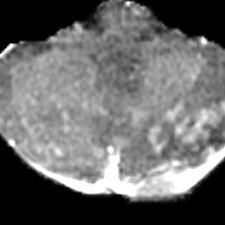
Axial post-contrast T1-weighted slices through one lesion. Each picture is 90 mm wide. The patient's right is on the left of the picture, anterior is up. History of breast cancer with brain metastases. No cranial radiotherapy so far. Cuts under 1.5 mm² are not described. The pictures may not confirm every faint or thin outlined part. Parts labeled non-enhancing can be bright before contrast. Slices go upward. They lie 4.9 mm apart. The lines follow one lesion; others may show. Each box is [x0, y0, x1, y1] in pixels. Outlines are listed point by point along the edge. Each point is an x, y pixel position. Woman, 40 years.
Slice 1: the lesion has no outline here.
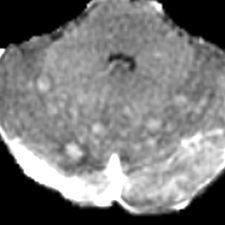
Slice 2: 3 mm, box [52, 107, 58, 114].
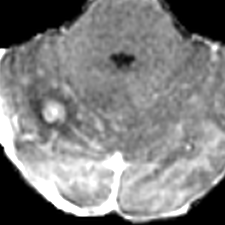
Slice 3: 34 × 17 mm in six parts, largest parts at outline 48,101 58,101 64,106 66,112 64,122 47,124 41,117 41,110 and outline 93,138 99,138 99,142 103,144 103,148 88,147 87,142 and outline 96,118 104,125 105,127 104,131 100,131 98,129 97,124 94,120.
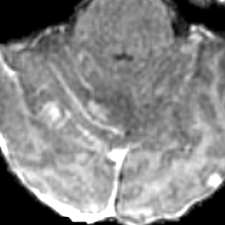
Slice 4: 42 × 26 mm in four parts, largest parts at outline 48,101 58,101 63,111 70,112 71,117 64,124 48,125 40,113 41,106 and outline 50,64 57,66 58,70 63,74 66,86 76,95 77,100 82,102 84,108 90,101 97,101 103,105 107,110 107,120 103,123 115,126 124,132 124,137 113,135 110,131 89,124 82,117 80,110 71,105 69,97 64,93 62,83 58,82 48,70 and outline 77,124 82,124 85,129 92,131 101,141 106,143 106,152 100,152 85,136 80,134 76,129.
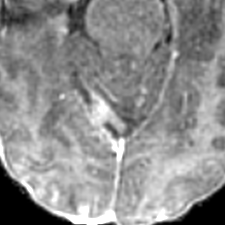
Slice 5: 21 × 12 mm, outline 88,89 92,89 101,99 105,100 115,109 117,117 122,123 122,129 108,126 107,129 110,134 101,135 89,125 83,117 82,107 89,102.
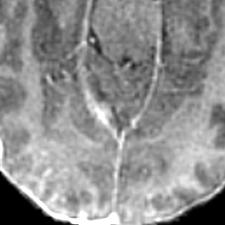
Slice 6: 14 × 9 mm, outline 89,96 94,96 99,101 104,101 110,105 112,109 112,124 110,126 104,126 94,121 87,108.
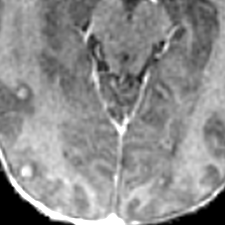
Slice 7: the lesion has no outline here.
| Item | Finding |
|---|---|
| Lesion | enhancing mass in the right posterior fossa |
| Size | 42 × 26 mm axial, 24 mm high, 3.2 mL |